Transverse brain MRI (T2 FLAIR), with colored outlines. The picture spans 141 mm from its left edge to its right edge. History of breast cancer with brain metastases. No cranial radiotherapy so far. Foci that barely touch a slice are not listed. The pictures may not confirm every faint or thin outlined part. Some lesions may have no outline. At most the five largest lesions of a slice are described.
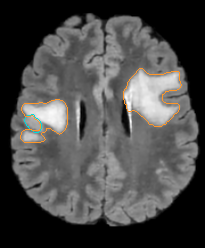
Cyan: tumor; orange: edema.
A lesion, 14 × 9 mm, lies in the right frontoparietal region. Surrounding edema measures 39 × 32 mm on this slice.